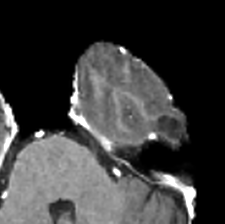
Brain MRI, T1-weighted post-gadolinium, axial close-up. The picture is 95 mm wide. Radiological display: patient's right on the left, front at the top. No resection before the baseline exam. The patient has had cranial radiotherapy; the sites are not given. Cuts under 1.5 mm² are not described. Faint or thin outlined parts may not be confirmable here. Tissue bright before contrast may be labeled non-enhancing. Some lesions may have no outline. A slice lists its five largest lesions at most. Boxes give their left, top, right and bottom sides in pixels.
A resection cavity of 14 × 8 mm lies in the left temporal lobe. Position: box left=158, top=115, right=187, bottom=141.